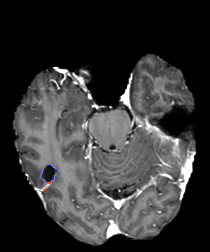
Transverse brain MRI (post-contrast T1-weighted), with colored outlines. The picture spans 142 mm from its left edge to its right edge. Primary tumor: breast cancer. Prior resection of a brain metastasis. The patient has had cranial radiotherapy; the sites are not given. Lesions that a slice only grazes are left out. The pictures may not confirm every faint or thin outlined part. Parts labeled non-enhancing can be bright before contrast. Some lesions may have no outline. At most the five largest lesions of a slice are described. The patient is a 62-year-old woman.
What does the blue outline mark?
Postoperative cavity in the right temporal lobe, 13 × 11 mm.
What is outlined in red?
Enhancing tissue at the cavity margin in the right temporal lobe measures 9 × 3 mm.